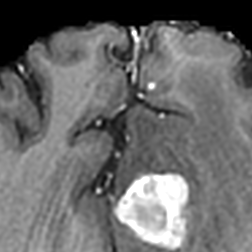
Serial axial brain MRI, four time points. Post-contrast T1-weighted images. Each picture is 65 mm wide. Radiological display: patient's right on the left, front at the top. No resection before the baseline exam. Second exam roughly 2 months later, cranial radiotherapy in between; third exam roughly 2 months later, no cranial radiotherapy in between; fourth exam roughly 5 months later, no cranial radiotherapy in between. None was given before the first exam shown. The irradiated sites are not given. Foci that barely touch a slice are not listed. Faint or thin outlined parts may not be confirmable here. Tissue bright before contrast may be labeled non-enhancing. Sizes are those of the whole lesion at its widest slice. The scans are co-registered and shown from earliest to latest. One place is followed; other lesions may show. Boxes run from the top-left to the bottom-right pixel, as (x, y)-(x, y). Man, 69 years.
First exam: 3 mm, 0.02 mL, box (148, 83)-(156, 91).
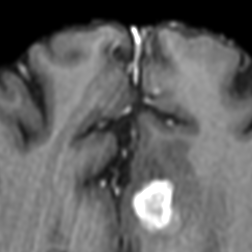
Second exam: 2 mm, 0.006 mL, box (153, 88)-(160, 94).
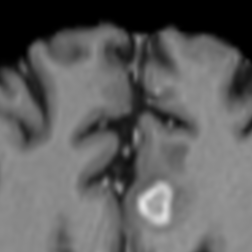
Third exam: 2 mm, 0.005 mL, faint, box (153, 88)-(161, 94).
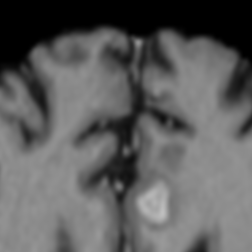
Fourth exam: 2 mm, 0.004 mL, faint, box (153, 88)-(159, 94).
Target: a lesion in the paramedian frontal region. On the second exam, it measures 2 mm, previously 3 mm (volume 0.02 to 0.006 mL). On the third exam, it measures 2 mm against 2 mm before (volume 0.006 to 0.005 mL). On the fourth exam, it measures 2 mm against 2 mm before (volume 0.005 to 0.004 mL).